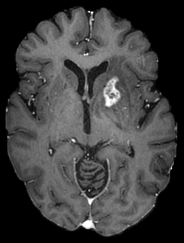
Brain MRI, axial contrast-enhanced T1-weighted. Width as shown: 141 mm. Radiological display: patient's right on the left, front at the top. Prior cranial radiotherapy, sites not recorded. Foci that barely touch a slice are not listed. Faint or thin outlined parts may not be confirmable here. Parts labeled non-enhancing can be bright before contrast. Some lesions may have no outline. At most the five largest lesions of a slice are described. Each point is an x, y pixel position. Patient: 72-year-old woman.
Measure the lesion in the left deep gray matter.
About 26 × 16 mm.
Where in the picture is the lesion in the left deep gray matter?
(111, 94).
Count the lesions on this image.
One: 26 × 16 mm in the left deep gray matter.